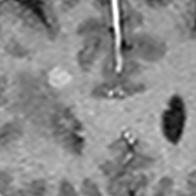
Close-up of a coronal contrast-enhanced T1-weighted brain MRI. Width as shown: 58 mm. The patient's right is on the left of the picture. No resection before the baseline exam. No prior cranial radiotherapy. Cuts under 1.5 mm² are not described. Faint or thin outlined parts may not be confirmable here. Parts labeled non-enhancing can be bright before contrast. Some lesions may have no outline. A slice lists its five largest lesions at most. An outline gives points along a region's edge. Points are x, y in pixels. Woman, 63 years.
In the right frontal lobe there is a lesion, 8 × 8 mm. It is faint on this slice. Position: outline 55,65 64,65 72,72 73,79 67,89 52,89 49,86 49,70.